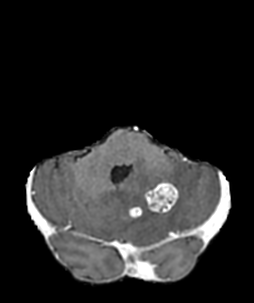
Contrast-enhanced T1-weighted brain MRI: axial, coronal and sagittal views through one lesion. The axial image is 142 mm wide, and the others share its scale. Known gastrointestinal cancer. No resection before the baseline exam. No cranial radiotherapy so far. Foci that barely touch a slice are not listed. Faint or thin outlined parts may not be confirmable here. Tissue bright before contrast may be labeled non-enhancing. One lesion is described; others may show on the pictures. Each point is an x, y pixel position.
Axial: 9 × 8 mm, (133, 212).
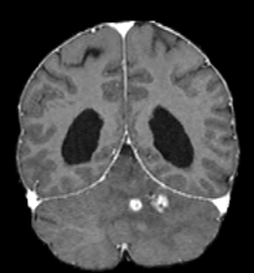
Coronal: 9 × 9 mm, (135, 204).
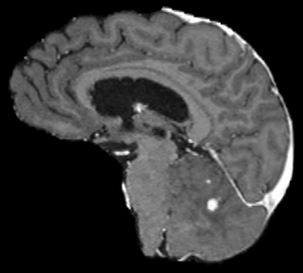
Sagittal: 10 × 7 mm, (212, 204).
The images show an enhancing nodule in the left medial cerebellum. It measures 9 × 8 mm in the axial plane and 8 mm in total height, with a volume of 0.25 mL.